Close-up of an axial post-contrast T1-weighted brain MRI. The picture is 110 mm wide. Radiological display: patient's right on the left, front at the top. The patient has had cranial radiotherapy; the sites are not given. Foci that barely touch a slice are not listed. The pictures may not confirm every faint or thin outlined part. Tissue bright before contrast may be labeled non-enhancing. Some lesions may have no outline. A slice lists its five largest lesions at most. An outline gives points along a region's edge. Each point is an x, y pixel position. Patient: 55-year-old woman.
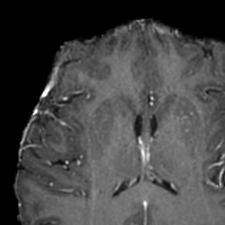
- There is a sheet-like enhancing lesion over the right frontotemporal region, measuring 50 mm from end to end in two parts. Location in the picture: parts at outline (36, 109) (40, 109) (40, 112) (36, 116) (36, 120) (34, 123) (34, 125) (32, 127) (32, 130) (29, 134) (28, 138) (26, 139) (26, 144) (21, 150) (20, 165) (18, 150) (20, 147) (21, 138) (23, 135) (23, 132) (28, 125) (28, 122) (31, 118) (31, 116) (34, 113) (33, 113) and outline (55, 69) (59, 72) (58, 74) (60, 77) (58, 83) (56, 83) (50, 90) (48, 97) (42, 100) (41, 95) (48, 84) (51, 71).